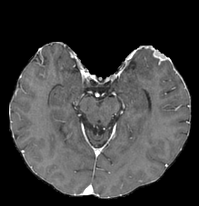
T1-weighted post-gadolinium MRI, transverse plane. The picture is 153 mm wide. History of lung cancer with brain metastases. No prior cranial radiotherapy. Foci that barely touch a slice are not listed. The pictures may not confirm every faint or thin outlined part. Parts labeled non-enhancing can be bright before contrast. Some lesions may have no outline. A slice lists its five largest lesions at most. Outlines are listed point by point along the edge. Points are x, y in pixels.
Findings: Over the left temporal region there is a thin, surface-based enhancing metastasis, 25 mm long and up to 6 mm thick. Location in the picture: outline 148,45 152,45 156,50 159,50 160,52 164,54 168,58 170,58 172,62 174,65 173,66 171,65 171,63 167,59 165,61 160,61 160,60 158,58 155,58 153,56 153,52 150,50 150,48 149,47 147,48.
Impression: Thin, surface-based enhancing metastasis over the left temporal region.